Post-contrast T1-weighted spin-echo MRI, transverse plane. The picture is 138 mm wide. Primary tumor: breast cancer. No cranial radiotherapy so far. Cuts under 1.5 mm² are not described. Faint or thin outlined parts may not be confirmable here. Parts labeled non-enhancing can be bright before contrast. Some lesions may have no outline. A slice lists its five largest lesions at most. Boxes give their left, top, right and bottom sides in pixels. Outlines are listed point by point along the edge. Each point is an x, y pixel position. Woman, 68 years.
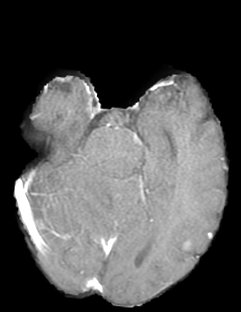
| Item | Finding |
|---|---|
| Lesion 1 | poorly enhancing lesion near the tentorium on the right, 8 × 5 mm; outline (40, 215) (43, 215) (48, 221) (48, 228) (42, 228) (39, 225) (38, 217) |
| Lesion 2 | poorly enhancing lesion in the left temporo-occipital region, 5 mm; box left=185, top=236, right=191, bottom=244 |